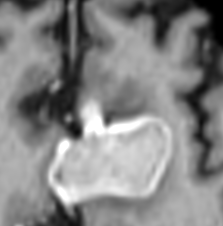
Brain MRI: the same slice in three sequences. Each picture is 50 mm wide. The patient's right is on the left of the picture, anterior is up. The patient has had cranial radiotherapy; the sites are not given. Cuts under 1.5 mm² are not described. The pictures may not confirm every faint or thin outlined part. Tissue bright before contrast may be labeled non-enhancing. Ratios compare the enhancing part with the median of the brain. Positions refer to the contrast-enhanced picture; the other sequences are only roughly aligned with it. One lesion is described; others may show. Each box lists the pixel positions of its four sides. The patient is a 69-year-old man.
Contrast-enhanced T1-weighted image.
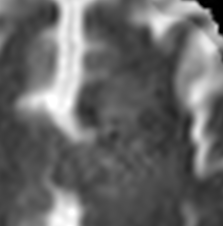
ADC map.
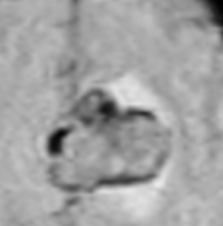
Susceptibility-weighted image.
A metastasis in the left frontal lobe measures 31 × 25 mm. It has a part labeled non-enhancing. Position: box left=49, top=99, right=175, bottom=203.